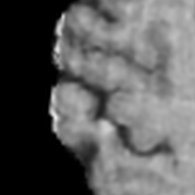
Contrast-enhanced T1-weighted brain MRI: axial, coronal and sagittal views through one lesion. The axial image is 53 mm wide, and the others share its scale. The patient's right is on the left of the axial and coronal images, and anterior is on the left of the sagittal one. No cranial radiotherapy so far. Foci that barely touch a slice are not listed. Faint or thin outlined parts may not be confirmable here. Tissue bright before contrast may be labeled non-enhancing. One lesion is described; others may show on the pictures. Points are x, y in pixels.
Axial: 5 × 4 mm, (106, 129).
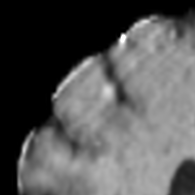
Coronal: 5 × 5 mm, (107, 89).
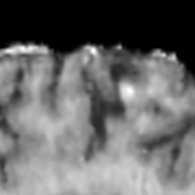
Sagittal: 6 × 5 mm, (126, 89).
There is an enhancing metastasis in the right frontoparietal region. Overall size: 5 × 4 mm axially, 4 mm craniocaudally; volume 0.05 mL.